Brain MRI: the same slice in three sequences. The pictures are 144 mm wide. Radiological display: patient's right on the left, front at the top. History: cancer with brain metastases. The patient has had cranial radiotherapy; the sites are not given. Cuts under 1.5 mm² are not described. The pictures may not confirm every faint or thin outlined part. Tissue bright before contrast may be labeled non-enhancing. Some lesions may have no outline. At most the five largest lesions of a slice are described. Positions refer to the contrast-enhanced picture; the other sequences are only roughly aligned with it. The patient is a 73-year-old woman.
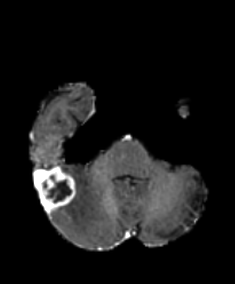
Contrast-enhanced T1-weighted image.
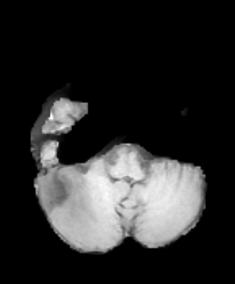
Unenhanced T1-weighted image.
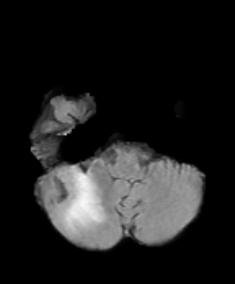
FLAIR image.
{"lesion 1": "ring-enhancing lesion near the tentorium on the right, 29 × 24 mm, partly non-enhancing, edema 44 × 35 mm"}